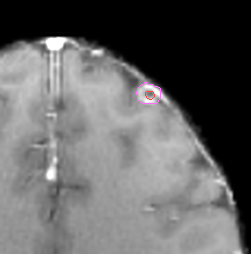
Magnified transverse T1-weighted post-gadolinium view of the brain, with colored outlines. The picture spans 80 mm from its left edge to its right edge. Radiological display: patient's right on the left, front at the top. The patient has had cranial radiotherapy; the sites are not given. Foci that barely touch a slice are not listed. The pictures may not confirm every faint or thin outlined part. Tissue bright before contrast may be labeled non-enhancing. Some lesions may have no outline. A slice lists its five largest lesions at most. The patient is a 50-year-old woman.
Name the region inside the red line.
The non-enhancing core, 3 mm.
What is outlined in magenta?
A metastasis, 8 × 8 mm, lies in the left frontal lobe. A non-enhancing core lies within it.